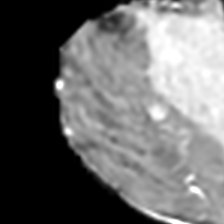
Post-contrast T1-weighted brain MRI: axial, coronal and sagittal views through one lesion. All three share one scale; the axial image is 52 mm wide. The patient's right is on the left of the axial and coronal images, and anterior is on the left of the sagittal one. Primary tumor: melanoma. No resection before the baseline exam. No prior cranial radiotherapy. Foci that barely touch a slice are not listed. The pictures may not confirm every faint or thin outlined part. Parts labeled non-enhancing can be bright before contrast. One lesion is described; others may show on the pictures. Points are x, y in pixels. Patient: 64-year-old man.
Axial: 5 mm, (157, 112).
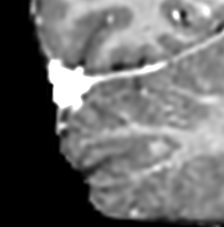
Coronal: 5 × 5 mm, faint, (157, 148).
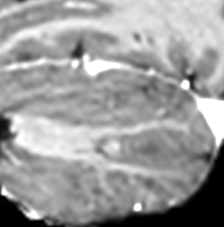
Sagittal: 5 mm, faint, (112, 148).
- The images show an enhancing nodule in the right cerebellar hemisphere.
- It measures 5 mm in the axial plane and 4 mm in total height, with a volume of 0.04 mL.